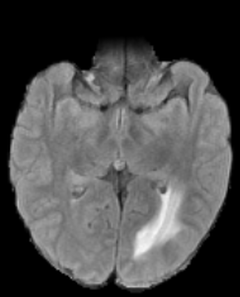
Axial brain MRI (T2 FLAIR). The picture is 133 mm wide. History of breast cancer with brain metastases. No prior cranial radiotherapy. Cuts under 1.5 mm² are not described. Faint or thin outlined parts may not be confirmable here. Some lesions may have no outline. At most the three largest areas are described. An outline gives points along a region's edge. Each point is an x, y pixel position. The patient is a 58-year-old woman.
- An area of bright signal 46 × 21 mm across, in keeping with edema, touches no outlined lesion on this slice. Extent of the bright signal: outline 169,186 182,190 182,205 179,211 179,222 182,224 182,232 176,238 154,247 143,257 135,259 135,235 144,225 150,223 156,217 161,205 161,194.